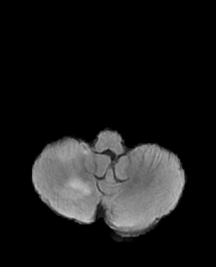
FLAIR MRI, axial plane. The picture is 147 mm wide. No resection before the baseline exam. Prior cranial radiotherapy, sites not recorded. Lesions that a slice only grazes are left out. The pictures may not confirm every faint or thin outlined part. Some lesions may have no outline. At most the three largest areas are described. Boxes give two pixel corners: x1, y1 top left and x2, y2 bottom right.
Bright signal of 17 × 8 mm, edema or treatment change, lies around an 8 × 6 mm lesion in the right cerebellar hemisphere. Extent of the bright signal: box x1=67 y1=178 x2=91 y2=195.